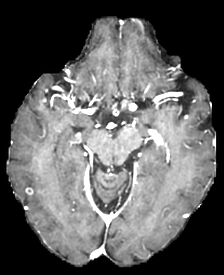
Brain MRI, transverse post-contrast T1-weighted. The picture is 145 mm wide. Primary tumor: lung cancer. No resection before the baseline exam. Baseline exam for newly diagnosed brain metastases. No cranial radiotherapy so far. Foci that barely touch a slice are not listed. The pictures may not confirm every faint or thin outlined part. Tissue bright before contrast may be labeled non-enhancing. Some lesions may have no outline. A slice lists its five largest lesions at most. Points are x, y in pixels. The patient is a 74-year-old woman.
{"lesion 1": "enhancing metastasis in the right temporal lobe, 7 × 6 mm; (29, 191)"}